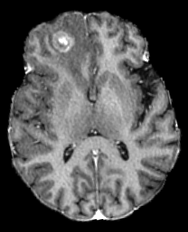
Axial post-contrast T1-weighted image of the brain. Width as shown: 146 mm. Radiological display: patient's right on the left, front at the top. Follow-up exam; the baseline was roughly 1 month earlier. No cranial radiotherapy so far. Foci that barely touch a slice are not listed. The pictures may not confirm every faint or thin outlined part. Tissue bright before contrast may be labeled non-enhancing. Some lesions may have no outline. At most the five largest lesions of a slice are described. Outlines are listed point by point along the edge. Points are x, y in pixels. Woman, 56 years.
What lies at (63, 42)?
An enhancing metastasis in the right frontal lobe measures 19 × 18 mm. It is partly non-enhancing.
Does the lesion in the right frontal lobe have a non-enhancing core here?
Yes, a non-enhancing core is outlined in it.